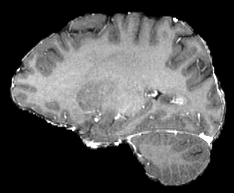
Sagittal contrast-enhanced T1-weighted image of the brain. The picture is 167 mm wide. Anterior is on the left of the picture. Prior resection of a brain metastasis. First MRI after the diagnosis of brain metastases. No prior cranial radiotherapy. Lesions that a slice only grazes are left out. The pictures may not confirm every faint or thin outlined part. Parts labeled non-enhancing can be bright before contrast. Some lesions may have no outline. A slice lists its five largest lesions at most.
There is an enhancing nodule in the left parieto-occipital region, measuring 9 × 6 mm.